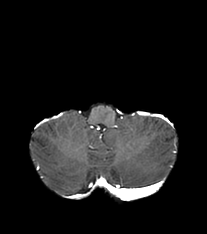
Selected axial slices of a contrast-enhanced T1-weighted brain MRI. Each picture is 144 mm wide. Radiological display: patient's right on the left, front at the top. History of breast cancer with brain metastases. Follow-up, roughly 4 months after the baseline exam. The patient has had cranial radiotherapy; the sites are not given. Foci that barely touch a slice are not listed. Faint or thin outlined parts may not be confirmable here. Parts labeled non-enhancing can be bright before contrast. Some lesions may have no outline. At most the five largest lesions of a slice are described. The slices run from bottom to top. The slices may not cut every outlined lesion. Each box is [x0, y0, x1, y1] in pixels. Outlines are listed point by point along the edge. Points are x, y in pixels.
Slice 1: No metastasis recorded here.
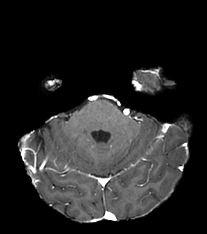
Slice 2: No metastasis recorded here.
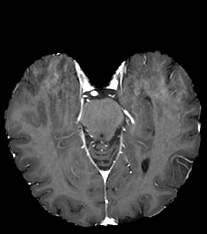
Slice 3: No lesion marked on this slice.
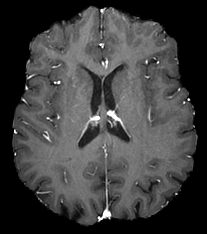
Slice 4: No metastasis is outlined at this level.
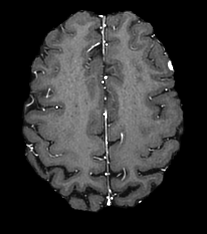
Slice 5: Enhancing metastasis at the surface of the left frontal lobe, 9 × 4 mm, (170, 67).
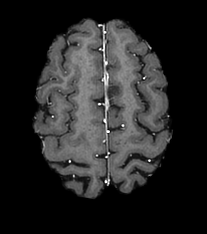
Slice 6: No metastasis is outlined at this level.
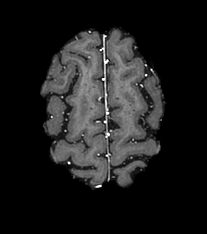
Slice 7: Enhancing metastasis in the left frontal region, 4 mm, (151, 68).
Findings: Two metastases are outlined on this exam, with a total volume of 0.12 mL. The largest by volume, 9 × 4 mm, is at the surface of the left frontal lobe.
Impression: Multiple brain metastases.